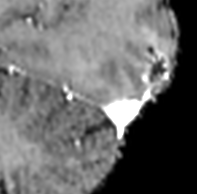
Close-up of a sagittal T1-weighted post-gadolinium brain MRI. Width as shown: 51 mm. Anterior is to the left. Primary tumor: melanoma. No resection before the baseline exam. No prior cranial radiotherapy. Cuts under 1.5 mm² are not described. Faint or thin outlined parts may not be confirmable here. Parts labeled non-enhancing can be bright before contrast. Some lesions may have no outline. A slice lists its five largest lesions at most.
- In the left occipital lobe there is an enhancing metastasis, 11 × 7 mm in two parts.